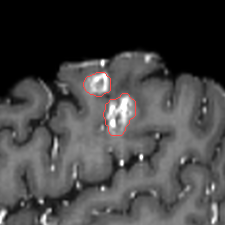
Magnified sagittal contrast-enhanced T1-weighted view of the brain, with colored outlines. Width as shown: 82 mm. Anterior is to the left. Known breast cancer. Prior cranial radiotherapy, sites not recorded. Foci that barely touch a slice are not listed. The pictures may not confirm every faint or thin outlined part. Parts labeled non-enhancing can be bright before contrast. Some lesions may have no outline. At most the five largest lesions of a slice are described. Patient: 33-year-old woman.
Red: tumor.
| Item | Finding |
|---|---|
| Lesion 1 | enhancing nodule in the right frontal lobe, 10 × 9 mm |
| Lesion 2 | enhancing metastasis in the right frontoparietal region, 16 × 11 mm |